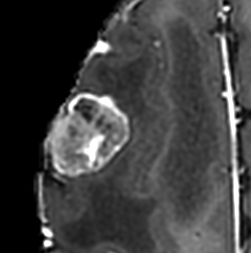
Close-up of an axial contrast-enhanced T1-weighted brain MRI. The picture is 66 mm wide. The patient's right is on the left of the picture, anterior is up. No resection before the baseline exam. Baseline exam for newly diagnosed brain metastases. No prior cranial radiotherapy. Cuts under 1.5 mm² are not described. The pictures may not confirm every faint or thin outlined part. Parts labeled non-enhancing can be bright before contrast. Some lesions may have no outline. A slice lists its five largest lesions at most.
There is an enhancing mass in the right frontal lobe, measuring 25 × 19 mm. A small part of it does not enhance.